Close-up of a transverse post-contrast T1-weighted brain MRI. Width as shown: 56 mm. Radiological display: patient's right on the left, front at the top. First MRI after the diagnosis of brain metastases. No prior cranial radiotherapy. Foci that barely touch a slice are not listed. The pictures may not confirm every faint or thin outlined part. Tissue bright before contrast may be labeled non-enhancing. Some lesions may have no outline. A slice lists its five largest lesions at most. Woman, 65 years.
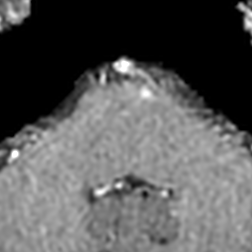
- In the brainstem there is a metastasis, 4 mm.